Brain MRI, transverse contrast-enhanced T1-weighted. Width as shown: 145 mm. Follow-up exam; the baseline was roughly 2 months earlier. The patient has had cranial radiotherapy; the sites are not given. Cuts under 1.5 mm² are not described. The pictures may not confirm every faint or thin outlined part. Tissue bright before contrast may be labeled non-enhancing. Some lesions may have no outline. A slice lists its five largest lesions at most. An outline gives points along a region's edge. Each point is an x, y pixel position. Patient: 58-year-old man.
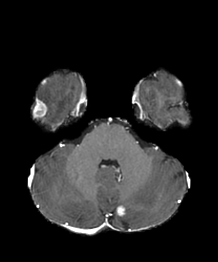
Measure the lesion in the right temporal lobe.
About 15 × 12 mm.
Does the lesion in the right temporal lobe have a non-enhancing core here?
No non-enhancing core is outlined in it.
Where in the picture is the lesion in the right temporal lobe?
Outline (36, 99) (40, 99) (46, 104) (47, 114) (45, 117) (33, 121) (30, 114) (30, 106) (34, 103).